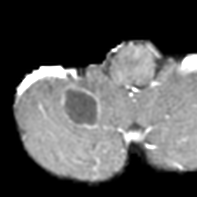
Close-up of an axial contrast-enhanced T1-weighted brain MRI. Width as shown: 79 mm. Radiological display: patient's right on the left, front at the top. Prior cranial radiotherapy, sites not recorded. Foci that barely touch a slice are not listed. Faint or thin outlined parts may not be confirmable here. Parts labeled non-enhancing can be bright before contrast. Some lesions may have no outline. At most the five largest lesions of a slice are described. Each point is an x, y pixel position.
{"lesion 1": "largely non-enhancing lesion in the right cerebellar hemisphere, 21 × 16 mm; (81, 108)"}